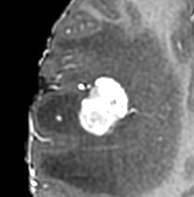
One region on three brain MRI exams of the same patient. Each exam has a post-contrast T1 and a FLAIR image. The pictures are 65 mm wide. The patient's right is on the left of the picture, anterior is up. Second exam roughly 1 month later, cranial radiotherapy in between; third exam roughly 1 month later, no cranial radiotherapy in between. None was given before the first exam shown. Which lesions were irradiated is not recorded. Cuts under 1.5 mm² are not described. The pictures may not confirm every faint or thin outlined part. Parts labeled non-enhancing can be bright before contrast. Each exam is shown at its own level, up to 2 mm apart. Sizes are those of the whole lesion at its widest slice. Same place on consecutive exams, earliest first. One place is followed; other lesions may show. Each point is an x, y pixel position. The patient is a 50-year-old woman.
First exam: 3 mm, 0.007 mL, (58, 118).
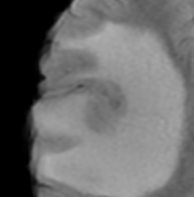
First exam, FLAIR: edema 62 × 59 mm at this level.
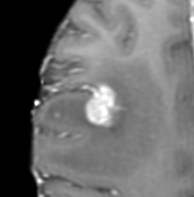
Second exam: 3 mm, 0.01 mL, faint, (56, 114).
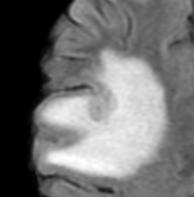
Second exam, FLAIR: edema 48 × 39 mm at this level.
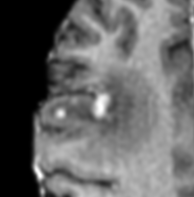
Third exam: 5 × 5 mm, 0.05 mL, (60, 113).
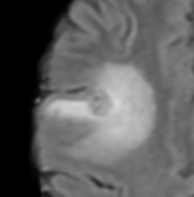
Third exam, FLAIR: edema 38 × 32 mm at this level.
A lesion in the right frontal lobe is followed. On the second exam, it measures 3 mm against 3 mm before (volume 0.007 to 0.01 mL). On the third exam, it has grown from 3 to 5 mm (volume 0.01 to 0.05 mL).